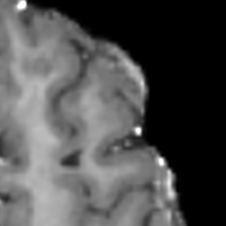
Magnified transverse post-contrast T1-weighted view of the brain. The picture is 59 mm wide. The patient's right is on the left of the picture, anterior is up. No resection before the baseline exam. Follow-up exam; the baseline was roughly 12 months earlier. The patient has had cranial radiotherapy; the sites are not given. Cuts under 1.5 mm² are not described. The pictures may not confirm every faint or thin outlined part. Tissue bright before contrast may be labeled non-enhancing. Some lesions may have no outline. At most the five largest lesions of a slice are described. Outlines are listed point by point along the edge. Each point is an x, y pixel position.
There is a surgical cavity in the left frontal lobe, 7 × 5 mm on this slice. Position: outline 74,154 80,157 79,168 72,174 61,173 57,166 65,157.